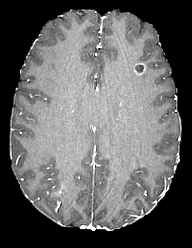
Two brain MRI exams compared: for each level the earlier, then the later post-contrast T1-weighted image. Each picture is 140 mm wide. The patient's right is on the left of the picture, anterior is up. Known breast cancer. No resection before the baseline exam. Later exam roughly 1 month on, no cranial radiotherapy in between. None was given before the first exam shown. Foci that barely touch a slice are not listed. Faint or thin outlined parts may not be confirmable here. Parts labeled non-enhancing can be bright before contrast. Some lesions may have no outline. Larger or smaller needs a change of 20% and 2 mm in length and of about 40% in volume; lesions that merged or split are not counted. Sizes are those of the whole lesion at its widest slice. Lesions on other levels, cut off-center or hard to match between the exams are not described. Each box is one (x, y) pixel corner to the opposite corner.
Level 1, earlier: lesion in the left frontal lobe, 11 mm, box (133, 61) to (146, 76).
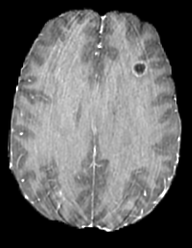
Level 1, later: the lesion in the left frontal lobe measures 14 mm against 11 mm before (volume 0.45 to 0.77 mL), box (131, 61) to (148, 78).
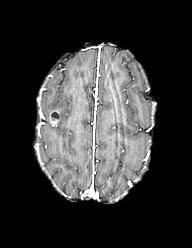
Level 2, earlier: lesion in the right frontal lobe, 13 mm, box (49, 109) to (60, 127).
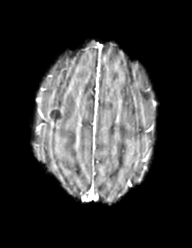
Level 2, later: the lesion in the right frontal lobe measures 15 mm, previously 13 mm (volume 0.52 to 1.0 mL), box (47, 108) to (63, 128).
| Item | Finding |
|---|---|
| Lesions described | 2 |